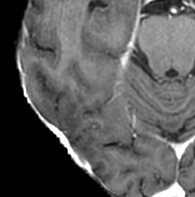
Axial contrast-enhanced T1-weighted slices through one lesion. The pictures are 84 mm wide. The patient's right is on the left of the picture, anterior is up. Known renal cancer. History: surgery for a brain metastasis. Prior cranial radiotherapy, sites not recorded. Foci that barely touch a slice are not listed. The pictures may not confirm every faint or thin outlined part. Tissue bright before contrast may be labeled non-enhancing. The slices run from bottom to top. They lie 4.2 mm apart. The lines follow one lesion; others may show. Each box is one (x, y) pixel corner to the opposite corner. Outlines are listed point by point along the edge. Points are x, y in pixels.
Slice 1: the lesion has no outline here.
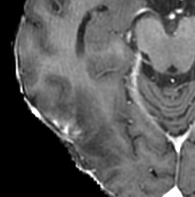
Slice 2: 17 × 9 mm, box (47, 113) to (81, 137).
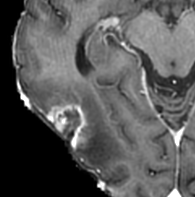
Slice 3: 23 mm long and up to 6 mm thick, box (47, 102) to (89, 147).
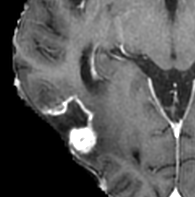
Slice 4: 27 × 21 mm, outline 71,94 77,94 94,114 92,122 97,138 95,147 88,154 74,152 68,144 67,134 71,128 81,128 87,125 87,115 76,102 71,102 66,113 56,117 42,112 53,109 55,105.
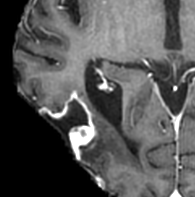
Slice 5: 30 mm long and up to 9 mm thick, outline 72,91 76,91 84,99 84,102 88,104 94,114 94,123 97,133 96,138 88,146 81,149 81,158 78,160 69,146 68,132 75,126 87,126 89,124 87,115 79,103 74,99 68,106 68,113 60,120 56,120 46,113 42,115 39,113 41,108 46,107 53,113 57,113.
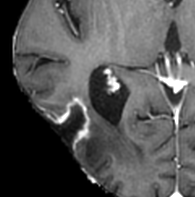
Slice 6: 23 mm long and up to 5 mm thick, outline 73,97 82,98 87,105 89,115 92,118 90,128 91,134 89,138 80,141 77,144 75,150 72,148 72,138 84,126 85,121 80,106 78,104 73,105 70,108 70,115 68,119 62,125 55,123 55,118 62,113 66,102.
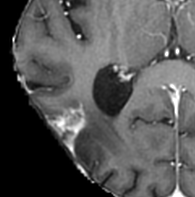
Slice 7: 14 × 12 mm, box (55, 110) to (84, 139).
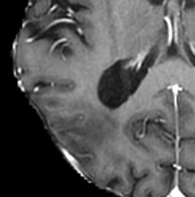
Slice 8: the lesion has no outline here.
There is enhancing tissue at the cavity margin in the right cerebral hemisphere. It extends over 30 mm in the axial plane and 27 mm in height; volume 3.5 mL.